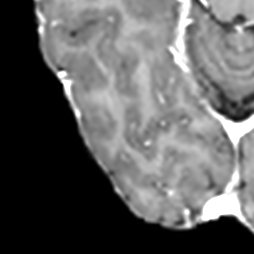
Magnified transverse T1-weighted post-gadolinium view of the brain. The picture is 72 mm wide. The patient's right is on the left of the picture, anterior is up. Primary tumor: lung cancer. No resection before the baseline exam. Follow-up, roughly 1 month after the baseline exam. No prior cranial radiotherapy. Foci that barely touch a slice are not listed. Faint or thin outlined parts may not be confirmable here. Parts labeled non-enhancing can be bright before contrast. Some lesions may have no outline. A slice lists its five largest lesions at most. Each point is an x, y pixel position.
- An enhancing nodule, 2 mm, lies near the tentorium on the right. Location in the picture: (170, 194).